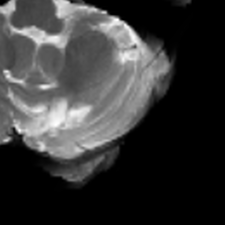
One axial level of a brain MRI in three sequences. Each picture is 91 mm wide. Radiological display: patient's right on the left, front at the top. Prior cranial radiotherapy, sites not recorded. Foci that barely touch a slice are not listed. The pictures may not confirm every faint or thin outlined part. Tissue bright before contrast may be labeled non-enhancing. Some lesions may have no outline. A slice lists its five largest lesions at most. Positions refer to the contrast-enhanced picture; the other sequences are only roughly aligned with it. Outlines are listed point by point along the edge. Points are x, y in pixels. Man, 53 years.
T2-weighted image.
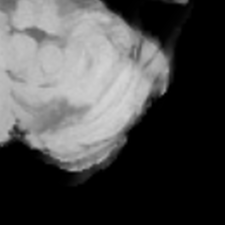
Unenhanced T1-weighted image.
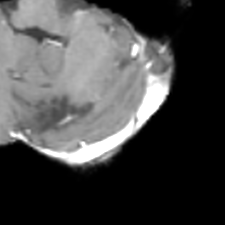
Post-contrast T1-weighted image.
There is a surgical cavity in the left cerebellar hemisphere, 22 × 12 mm on this slice. T2/FLAIR-bright signal of 22 × 12 mm, edema or treatment change, borders it. Position: outline 63,96 67,97 67,103 71,106 80,107 88,101 93,106 88,117 69,114 57,124 57,127 45,131 43,124 48,121 49,112 55,106 58,107 60,105. In the left cerebellar hemisphere there is enhancing tissue at the cavity margin, 8 × 4 mm. It is faint on this slice. It lies within the bright signal around the cavity. Location in the picture: outline 67,114 77,114 77,117 73,118 69,123 58,124 61,119 65,118.